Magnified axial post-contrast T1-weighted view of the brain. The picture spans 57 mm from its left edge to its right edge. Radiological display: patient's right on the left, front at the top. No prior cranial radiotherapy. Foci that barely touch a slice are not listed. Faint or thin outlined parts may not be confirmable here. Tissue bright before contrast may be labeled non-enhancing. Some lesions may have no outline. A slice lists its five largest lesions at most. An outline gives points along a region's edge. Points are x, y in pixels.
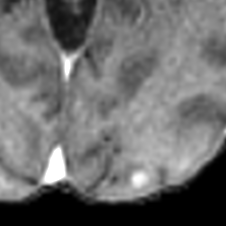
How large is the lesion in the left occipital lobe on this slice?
About 6 × 5 mm.
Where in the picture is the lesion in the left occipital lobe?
Outline 136,168 150,172 150,185 143,189 129,185.